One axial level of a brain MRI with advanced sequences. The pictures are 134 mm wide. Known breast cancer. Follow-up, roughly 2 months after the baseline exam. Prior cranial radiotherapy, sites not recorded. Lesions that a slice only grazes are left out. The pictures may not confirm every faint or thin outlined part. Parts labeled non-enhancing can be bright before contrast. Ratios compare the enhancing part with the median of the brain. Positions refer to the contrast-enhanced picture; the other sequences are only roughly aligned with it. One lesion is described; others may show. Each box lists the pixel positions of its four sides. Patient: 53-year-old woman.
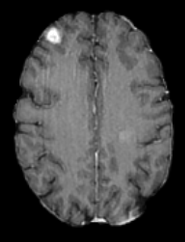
Contrast-enhanced T1-weighted image.
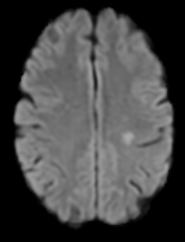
Diffusion-weighted image.
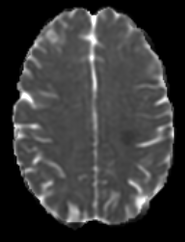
ADC map.
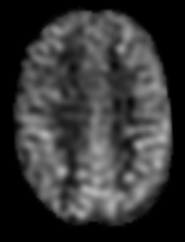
ASL perfusion image.
There is a metastatic lesion in the right frontal lobe, measuring 14 × 14 mm. In the picture: box left=45, top=26, right=62, bottom=44. The ADC of the enhancing part is about 1.5 times that of brain. The ASL signal of the enhancing part is about 1.2 times that of brain.